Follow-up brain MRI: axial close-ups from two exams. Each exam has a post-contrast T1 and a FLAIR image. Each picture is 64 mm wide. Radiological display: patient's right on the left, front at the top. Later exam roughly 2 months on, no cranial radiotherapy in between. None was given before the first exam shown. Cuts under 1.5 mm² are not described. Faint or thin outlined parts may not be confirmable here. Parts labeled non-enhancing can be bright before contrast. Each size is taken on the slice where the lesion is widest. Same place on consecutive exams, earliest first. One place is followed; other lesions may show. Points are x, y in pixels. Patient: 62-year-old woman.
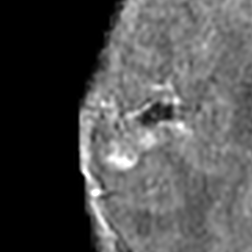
First exam: 19 × 5 mm, 0.56 mL, parts at (118, 162) and (147, 144).
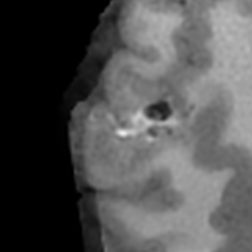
First exam, FLAIR: edema 68 × 43 mm at this level.
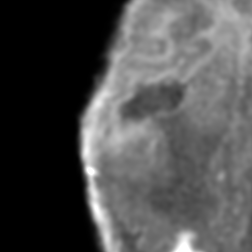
Second exam: 22 × 12 mm, 0.73 mL, faint, (121, 134).
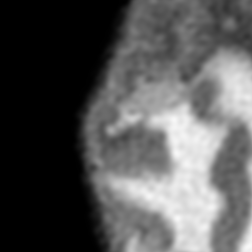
Second exam, FLAIR: edema 59 × 43 mm at this level.
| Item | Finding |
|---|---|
| Lesion | enhancing tissue at the cavity margin in the right frontal lobe |
| Second exam | measures 22 mm, previously 19 mm (volume 0.56 to 0.73 mL) |